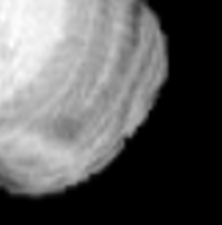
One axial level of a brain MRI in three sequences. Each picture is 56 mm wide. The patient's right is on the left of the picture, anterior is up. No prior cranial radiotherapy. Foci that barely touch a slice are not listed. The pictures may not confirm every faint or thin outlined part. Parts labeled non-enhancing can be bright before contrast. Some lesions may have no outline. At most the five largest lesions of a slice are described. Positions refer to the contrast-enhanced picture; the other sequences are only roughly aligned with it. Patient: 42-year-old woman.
Pre-contrast T1-weighted image.
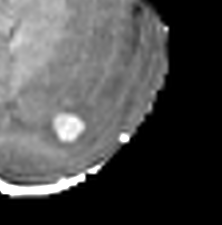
T1-weighted post-gadolinium image.
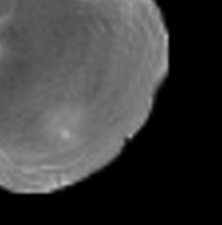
T2-weighted image.
{"lesion 1": "enhancing metastasis in the left cerebellar hemisphere, 9 × 8 mm, edema 14 × 11 mm"}